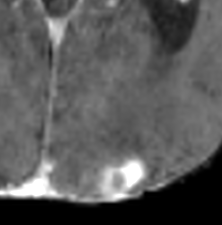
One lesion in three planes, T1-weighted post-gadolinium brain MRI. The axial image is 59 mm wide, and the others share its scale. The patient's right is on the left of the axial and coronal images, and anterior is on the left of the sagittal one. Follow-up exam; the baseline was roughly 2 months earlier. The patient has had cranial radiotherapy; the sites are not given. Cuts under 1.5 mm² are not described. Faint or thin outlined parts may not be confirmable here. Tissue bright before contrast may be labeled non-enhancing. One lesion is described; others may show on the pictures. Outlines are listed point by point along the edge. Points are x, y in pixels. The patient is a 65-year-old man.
Axial: 15 × 11 mm, outline 125,157 139,158 148,177 122,202 106,202 97,193 97,171.
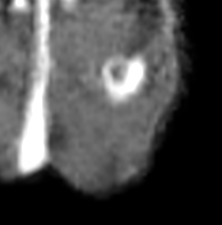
Coronal: 16 × 13 mm, outline 112,54 139,54 147,58 147,82 139,96 130,102 106,102 97,85 102,63.
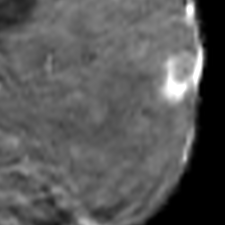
Sagittal: 16 × 12 mm, outline 179,52 202,58 202,80 183,102 161,102 160,72 166,57.
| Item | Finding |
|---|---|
| Lesion | enhancing lesion in the left parieto-occipital region |
| Size | 15 × 11 mm axial, 13 mm high, 1.1 mL |
| Non-enhancing core | 6% |